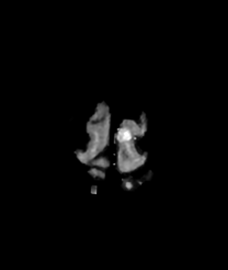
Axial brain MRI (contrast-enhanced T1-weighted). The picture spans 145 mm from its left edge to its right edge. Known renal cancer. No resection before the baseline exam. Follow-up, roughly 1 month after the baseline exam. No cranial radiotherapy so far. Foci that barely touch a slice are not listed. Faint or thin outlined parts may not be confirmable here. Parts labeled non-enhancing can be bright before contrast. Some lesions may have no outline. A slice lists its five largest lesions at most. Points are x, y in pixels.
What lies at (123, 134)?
An enhancing nodule, 10 × 9 mm, lies in the left frontal region.
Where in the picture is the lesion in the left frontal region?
(123, 134).
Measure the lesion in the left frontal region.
About 10 × 9 mm.